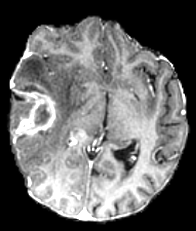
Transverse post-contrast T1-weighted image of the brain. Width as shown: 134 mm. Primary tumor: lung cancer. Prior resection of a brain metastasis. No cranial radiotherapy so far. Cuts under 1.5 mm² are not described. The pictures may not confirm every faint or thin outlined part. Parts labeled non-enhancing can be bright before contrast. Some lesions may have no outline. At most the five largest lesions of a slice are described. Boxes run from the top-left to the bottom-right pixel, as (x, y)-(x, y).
Postoperative cavity in the right cerebral hemisphere, 38 × 33 mm. Position: box (13, 90)-(56, 139). An enhancing metastasis on the right measures 12 × 9 mm. In the picture: box (75, 128)-(88, 145).